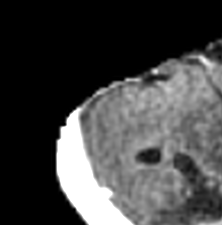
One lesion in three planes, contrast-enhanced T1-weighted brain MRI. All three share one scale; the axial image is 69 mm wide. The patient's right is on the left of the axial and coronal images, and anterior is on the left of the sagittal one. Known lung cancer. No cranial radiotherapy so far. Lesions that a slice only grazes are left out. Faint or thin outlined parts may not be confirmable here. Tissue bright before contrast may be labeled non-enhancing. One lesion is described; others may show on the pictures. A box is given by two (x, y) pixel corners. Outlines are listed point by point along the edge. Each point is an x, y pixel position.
Axial: 6 × 2 mm, faint, outline (131, 156) (135, 156) (135, 159) (136, 161) (139, 164) (144, 165) (144, 169) (136, 169) (135, 167) (131, 164).
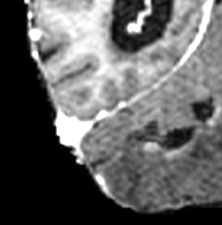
Coronal: 3 mm, faint, box (131, 126)-(141, 131).
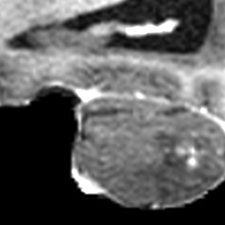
Sagittal: 2 mm, faint, box (157, 126)-(165, 131).
Findings: There is enhancing tissue at the cavity margin in the right cerebellar hemisphere. It extends over 6 mm in the axial plane and 1 mm in height; volume 0.01 mL.